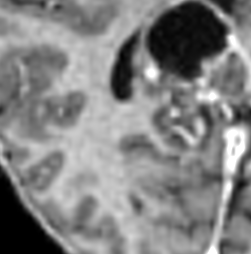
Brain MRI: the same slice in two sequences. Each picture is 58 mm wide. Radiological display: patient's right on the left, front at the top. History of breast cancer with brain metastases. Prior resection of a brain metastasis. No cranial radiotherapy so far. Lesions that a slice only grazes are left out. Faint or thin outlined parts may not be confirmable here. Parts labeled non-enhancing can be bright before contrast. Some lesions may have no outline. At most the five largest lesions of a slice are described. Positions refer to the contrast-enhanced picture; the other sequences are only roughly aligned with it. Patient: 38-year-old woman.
Post-contrast T1-weighted image.
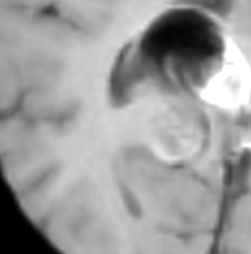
Pre-contrast T1-weighted image.
{"cavity": "in the right cerebral hemisphere, 32 × 25 mm", "lesion 1": "enhancing tissue at the cavity margin in the right cerebral hemisphere, 5 mm", "lesion 2": "enhancing tissue at the cavity margin in the right parieto-occipital region, 12 × 7 mm in two parts", "lesion 3": "enhancing tissue at the cavity margin in the right parietal lobe, 2 mm", "lesion 4": "enhancement along the surgical cavity near the midline, 8 × 2 mm in the part shown"}